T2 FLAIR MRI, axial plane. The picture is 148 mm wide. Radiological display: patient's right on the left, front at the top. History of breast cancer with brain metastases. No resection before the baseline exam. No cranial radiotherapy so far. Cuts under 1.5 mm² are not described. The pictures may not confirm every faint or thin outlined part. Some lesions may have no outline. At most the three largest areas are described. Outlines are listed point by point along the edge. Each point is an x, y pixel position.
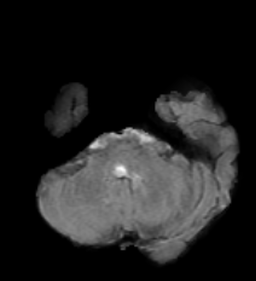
An area of bright signal 9 × 9 mm across, in keeping with edema, touches no outlined lesion on this slice. Extent of the bright signal: outline 118,162 127,169 127,173 121,178 111,174.